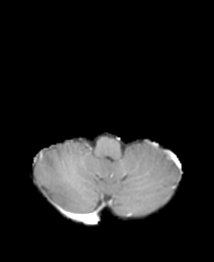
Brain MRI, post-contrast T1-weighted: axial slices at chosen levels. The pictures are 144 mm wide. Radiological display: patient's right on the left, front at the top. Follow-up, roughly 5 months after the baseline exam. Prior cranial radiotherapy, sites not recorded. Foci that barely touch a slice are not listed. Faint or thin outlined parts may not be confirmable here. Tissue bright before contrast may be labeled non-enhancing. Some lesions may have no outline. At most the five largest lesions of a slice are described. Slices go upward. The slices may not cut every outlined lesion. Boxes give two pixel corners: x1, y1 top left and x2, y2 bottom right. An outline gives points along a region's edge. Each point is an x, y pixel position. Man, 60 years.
Slice 1: Poorly enhancing lesion in the cerebellum near the midline, 2 mm, box x1=101 y1=188 x2=104 y2=190.
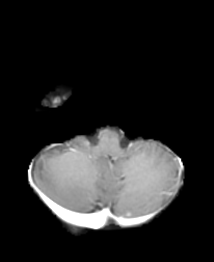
Slice 2: Lesion in the left cerebellar hemisphere, 5 mm, box x1=126 y1=211 x2=132 y2=216.
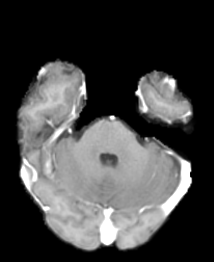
Slice 3: No lesion marked on this slice.
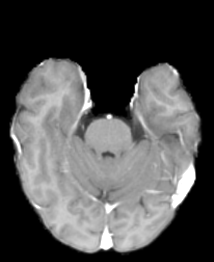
Slice 4: Faint lesion near the midline, 3 mm, box x1=109 y1=157 x2=113 y2=160; lesion in the left temporal lobe, 3 mm, box x1=184 y1=108 x2=187 y2=111.
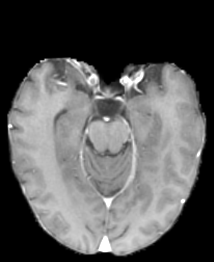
Slice 5: No metastasis is outlined at this level.
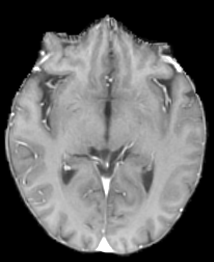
Slice 6: No metastasis recorded here.
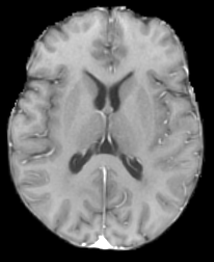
Slice 7: No metastasis recorded here.
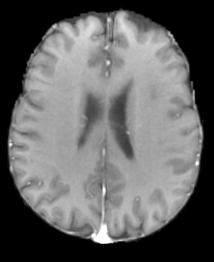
Slice 8: No metastasis recorded here.
Number of metastases: four; total tumor volume 0.06 mL. The largest by volume lies in the left cerebellar hemisphere and measures 5 mm.